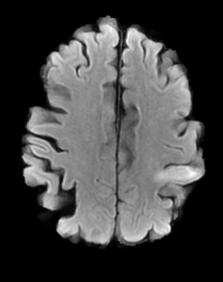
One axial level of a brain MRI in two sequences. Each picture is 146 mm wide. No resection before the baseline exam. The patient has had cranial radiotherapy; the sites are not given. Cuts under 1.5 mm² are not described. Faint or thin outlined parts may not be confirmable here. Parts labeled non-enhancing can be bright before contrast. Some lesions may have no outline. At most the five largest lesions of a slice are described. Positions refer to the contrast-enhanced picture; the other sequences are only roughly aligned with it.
FLAIR image.
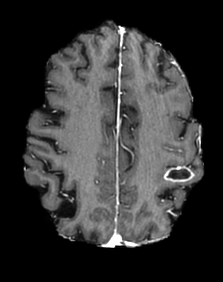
Post-contrast T1-weighted image.
Findings: In the left frontoparietal region there is a ring-enhancing lesion, 21 × 12 mm. It is ring-enhancing. Bright T2/FLAIR signal (edema or treatment change) of 10 × 9 mm is outlined beside it.
Impression: Centrally non-enhancing metastasis in the left frontoparietal region.